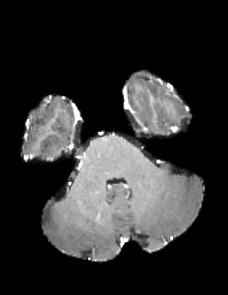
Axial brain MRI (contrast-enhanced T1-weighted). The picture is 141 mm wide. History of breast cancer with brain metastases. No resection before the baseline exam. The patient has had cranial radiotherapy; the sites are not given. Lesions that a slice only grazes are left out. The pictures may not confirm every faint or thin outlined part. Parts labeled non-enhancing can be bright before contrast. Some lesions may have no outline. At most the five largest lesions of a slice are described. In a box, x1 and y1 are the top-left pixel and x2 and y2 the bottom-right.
Postoperative cavity in the left temporal lobe, 8 × 6 mm. Position: box x1=181 y1=117 x2=190 y2=129. Postoperative cavity in the left cerebellar hemisphere, 14 × 10 mm. Position: box x1=130 y1=230 x2=150 y2=249. Enhancement along the surgical cavity, 8 × 4 mm in two parts, lies in the left cerebellar hemisphere. It is faint on this slice. In the picture: parts at box x1=133 y1=237 x2=136 y2=241 and box x1=136 y1=229 x2=141 y2=234. Enhancing tissue at the cavity margin over the left temporal region measures 7 × 5 mm. Its enhancement is faint at this level. Position: box x1=177 y1=116 x2=186 y2=125.